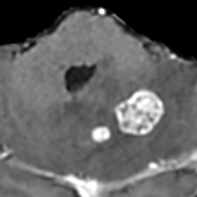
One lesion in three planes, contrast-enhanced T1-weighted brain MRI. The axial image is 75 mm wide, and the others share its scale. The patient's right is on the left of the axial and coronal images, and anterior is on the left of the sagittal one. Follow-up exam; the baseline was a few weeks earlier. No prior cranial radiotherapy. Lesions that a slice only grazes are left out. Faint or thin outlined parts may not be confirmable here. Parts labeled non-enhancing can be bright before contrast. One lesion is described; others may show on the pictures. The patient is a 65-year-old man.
Axial: 21 × 18 mm.
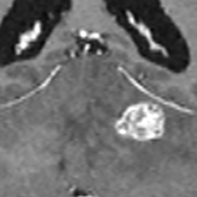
Coronal: 21 × 15 mm.
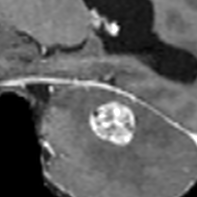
Sagittal: 20 × 17 mm.
- The images show a metastasis in the left posterior fossa.
- It measures 21 × 18 mm in the axial plane and 18 mm in total height, with a volume of 2.9 mL.
- About 8% of the lesion does not enhance.